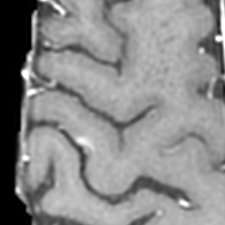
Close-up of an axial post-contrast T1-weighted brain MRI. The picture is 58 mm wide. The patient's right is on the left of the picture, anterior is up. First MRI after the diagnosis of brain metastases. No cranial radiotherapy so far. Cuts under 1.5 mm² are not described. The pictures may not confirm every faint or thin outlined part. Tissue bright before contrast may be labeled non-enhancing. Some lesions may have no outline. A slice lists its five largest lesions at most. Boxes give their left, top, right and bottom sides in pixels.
An enhancing nodule in the right frontoparietal region measures 6 × 3 mm. Location in the picture: box left=75, top=134, right=94, bottom=149.